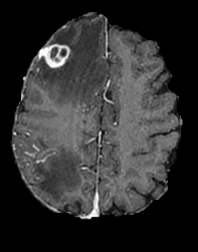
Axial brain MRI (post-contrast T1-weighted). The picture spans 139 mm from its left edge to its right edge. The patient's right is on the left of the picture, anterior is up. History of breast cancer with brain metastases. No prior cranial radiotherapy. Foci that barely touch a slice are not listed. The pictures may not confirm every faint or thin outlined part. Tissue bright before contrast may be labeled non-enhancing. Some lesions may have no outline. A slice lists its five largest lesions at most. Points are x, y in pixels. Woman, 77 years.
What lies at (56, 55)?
In the right frontal lobe there is an enhancing metastasis, 20 × 17 mm. It enhances as a rim around a non-enhancing center.
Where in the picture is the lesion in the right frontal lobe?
(56, 55).